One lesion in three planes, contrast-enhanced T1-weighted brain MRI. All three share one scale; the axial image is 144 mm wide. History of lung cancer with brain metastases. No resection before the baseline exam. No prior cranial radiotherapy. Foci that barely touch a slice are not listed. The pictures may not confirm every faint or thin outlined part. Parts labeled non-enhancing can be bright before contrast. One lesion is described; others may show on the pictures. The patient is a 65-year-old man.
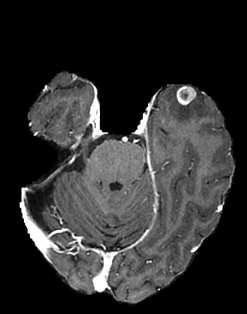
Axial: 13 × 12 mm.
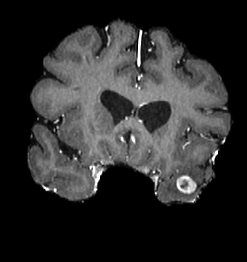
Coronal: 13 × 12 mm.
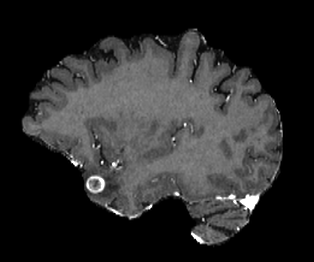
Sagittal: 12 × 12 mm.
- There is an enhancing metastasis in the left temporal lobe.
- It measures 13 × 12 mm in the axial plane and 11 mm in total height, with a volume of 0.76 mL.
- The non-enhancing core makes up 7% of its volume.